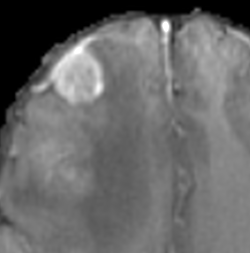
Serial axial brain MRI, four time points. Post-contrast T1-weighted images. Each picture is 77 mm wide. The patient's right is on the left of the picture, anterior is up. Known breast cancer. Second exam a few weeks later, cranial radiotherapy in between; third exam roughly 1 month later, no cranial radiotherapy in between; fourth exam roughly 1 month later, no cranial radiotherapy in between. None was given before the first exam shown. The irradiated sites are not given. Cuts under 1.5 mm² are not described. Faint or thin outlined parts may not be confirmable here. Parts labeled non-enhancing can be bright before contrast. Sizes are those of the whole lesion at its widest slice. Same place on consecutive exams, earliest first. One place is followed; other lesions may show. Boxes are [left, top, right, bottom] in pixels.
First exam: 22 × 18 mm, 3.3 mL, box [49, 41, 105, 106].
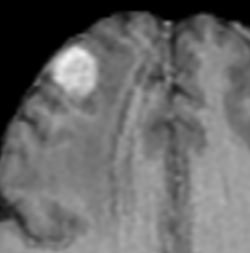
Second exam: 18 × 15 mm, 1.8 mL, box [54, 44, 99, 99].
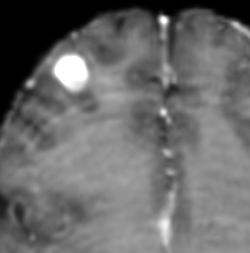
Third exam: 14 × 13 mm, 0.78 mL, box [51, 51, 88, 93].
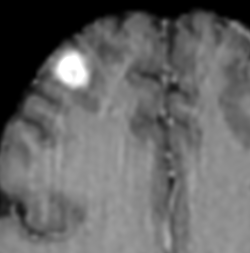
Fourth exam: 14 × 14 mm, 1.0 mL, box [51, 47, 90, 90].
Findings: Target: a metastasis in the right frontal lobe. On the second exam, it measures 18 mm against 22 mm before (volume 3.3 to 1.8 mL). On the third exam, it decreased from 18 to 14 mm (volume 1.8 to 0.78 mL). On the fourth exam, it measures 14 mm, previously 14 mm (volume 0.78 to 1.0 mL).
Impression: Smaller lesion in the right frontal lobe.